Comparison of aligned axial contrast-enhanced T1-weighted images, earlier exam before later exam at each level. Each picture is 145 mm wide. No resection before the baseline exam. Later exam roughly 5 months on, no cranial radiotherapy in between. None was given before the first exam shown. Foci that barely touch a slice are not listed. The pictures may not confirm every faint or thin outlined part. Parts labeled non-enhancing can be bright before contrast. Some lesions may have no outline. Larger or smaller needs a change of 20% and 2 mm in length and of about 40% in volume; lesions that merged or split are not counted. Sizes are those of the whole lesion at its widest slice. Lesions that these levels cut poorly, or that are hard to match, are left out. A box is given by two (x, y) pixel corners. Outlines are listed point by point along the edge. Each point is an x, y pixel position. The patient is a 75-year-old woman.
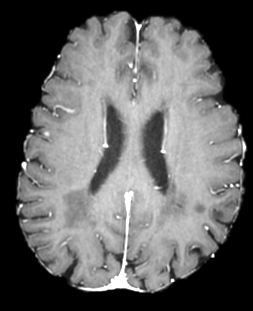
Level 1, earlier: lesion in the right frontal lobe, 4 mm, box (44, 132)-(50, 137).
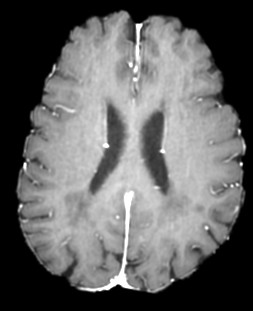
Level 1, later: the lesion in the right frontal lobe is no longer outlined (previously 4 mm).
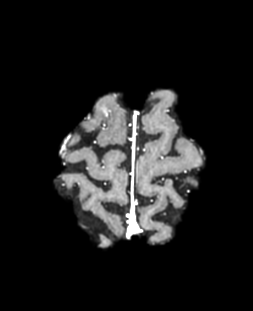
Level 2, earlier: lesion in the right frontal lobe, 10 mm, outline (101, 104) (110, 106) (110, 113) (107, 119) (102, 118) (97, 110) (97, 106).
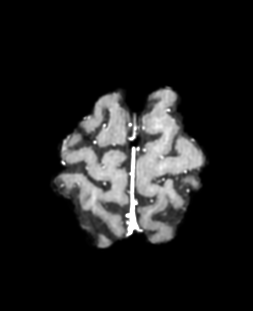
Level 2, later: the lesion in the right frontal lobe is not outlined any more (10 mm before).
Among the lesions described: two no longer outlined.